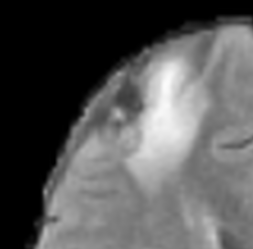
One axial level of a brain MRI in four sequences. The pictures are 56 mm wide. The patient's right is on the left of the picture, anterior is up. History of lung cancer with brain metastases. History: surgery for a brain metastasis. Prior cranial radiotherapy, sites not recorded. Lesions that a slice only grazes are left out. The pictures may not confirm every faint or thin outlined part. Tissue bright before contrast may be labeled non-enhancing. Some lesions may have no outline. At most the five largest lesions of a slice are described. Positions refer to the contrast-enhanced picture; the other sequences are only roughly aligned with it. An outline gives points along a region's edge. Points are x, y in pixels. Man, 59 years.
T2 FLAIR image.
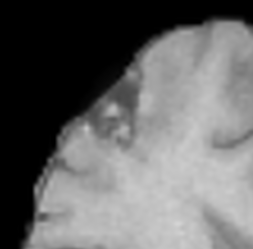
Unenhanced T1-weighted image.
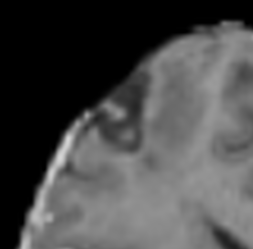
Contrast-enhanced T1-weighted image.
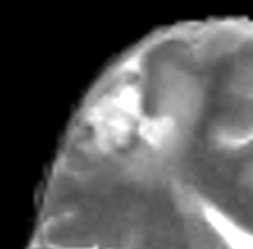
T2-weighted image.
Postoperative cavity in the right frontal lobe, 20 × 12 mm. T2/FLAIR-bright signal of 34 × 22 mm, edema or treatment change, borders it. Position: outline 139,64 143,66 143,108 139,125 125,149 109,149 86,127 85,112 114,94.